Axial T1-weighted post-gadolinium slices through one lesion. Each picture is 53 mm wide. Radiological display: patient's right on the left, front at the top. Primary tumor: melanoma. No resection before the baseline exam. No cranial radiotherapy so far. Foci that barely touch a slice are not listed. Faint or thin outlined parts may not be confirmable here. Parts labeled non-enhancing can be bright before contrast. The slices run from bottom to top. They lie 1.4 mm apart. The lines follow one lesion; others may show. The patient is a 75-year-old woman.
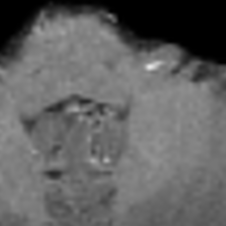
Slice 1: the lesion has no outline here.
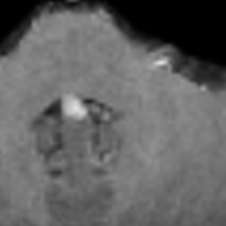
Slice 2: 8 × 7 mm.
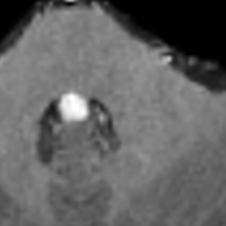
Slice 3: 9 × 8 mm.
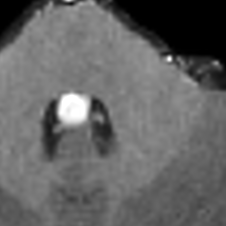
Slice 4: 10 × 9 mm.
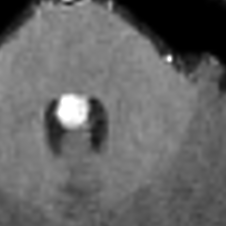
Slice 5: 10 × 9 mm.
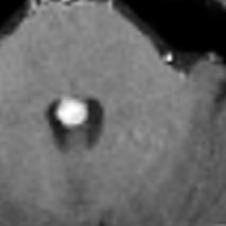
Slice 6: 9 × 8 mm.
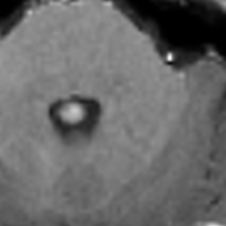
Slice 7: 6 × 5 mm.
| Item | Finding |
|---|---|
| Lesion | enhancing nodule near the midline |
| Size | 10 × 9 mm axial, 8 mm high, 0.32 mL |